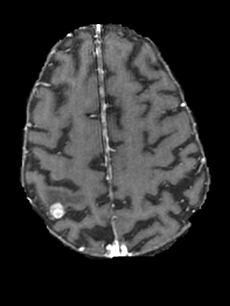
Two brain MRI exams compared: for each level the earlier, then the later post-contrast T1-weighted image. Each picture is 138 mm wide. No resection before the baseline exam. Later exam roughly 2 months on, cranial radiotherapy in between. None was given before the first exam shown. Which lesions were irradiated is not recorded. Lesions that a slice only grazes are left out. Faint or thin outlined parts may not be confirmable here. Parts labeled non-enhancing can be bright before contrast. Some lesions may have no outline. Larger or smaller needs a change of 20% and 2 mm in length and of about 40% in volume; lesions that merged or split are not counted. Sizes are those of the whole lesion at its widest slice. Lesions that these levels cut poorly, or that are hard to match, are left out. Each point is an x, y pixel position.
Level 1, earlier: lesion in the right parietal lobe, 11 mm, (56, 210).
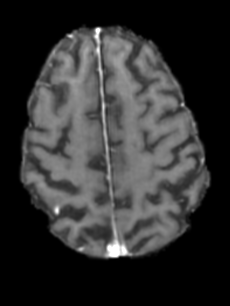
Level 1, later: the lesion in the right parietal lobe is smaller: 7 mm, previously 11 mm (volume 0.66 to 0.10 mL), (57, 210).
{"outlined metastases": "1 earlier, 1 later", "their volume": "0.66 to 0.10 mL", "changes": "one smaller"}